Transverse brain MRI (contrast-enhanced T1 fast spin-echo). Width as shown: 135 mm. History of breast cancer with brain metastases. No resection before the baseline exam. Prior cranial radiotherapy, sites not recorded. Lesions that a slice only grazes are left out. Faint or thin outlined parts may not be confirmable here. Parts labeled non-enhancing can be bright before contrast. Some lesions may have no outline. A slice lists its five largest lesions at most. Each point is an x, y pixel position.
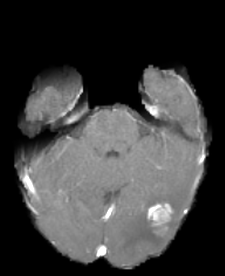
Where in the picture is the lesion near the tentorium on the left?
(160, 215).
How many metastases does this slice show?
One: 21 × 17 mm near the tentorium on the left.
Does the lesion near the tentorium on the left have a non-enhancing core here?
Yes, a non-enhancing core is outlined in it.